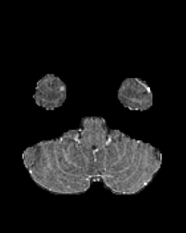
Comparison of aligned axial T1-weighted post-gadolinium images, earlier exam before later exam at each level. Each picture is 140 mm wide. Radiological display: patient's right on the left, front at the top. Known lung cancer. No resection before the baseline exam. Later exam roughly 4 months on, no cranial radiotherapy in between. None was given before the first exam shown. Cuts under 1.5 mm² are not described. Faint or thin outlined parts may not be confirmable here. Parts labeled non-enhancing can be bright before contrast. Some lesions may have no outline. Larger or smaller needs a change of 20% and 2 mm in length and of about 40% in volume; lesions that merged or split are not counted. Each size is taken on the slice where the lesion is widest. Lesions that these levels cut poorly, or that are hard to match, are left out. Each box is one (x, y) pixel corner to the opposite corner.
Level 1, earlier: lesion in the right temporal lobe, 5 mm, box (59, 86) to (65, 91).
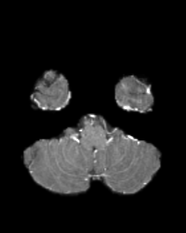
Level 1, later: the lesion in the right temporal lobe is not outlined any more (5 mm before).
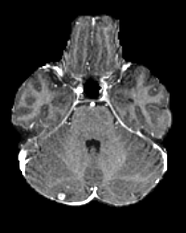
Level 2, earlier: lesion in the right cerebellar hemisphere, 7 mm, box (58, 192) to (66, 200); lesion in the right posterior fossa, 3 mm, faint, box (40, 165) to (43, 168).
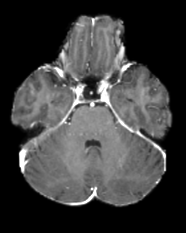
Level 2, later: the lesion in the right cerebellar hemisphere has no outline now; it measured 7 mm; the lesion in the right posterior fossa is no longer outlined (previously 3 mm).
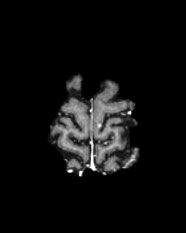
Level 3, earlier: lesion in the paramedian frontoparietal region, 4 mm, box (97, 123) to (101, 127).
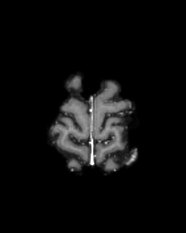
Level 3, later: the lesion in the paramedian frontoparietal region is no longer outlined (previously 4 mm).
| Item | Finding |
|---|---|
| Changes | four no longer outlined |